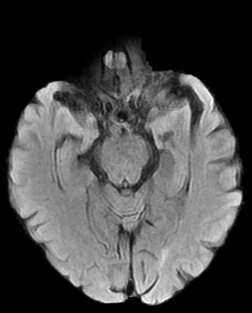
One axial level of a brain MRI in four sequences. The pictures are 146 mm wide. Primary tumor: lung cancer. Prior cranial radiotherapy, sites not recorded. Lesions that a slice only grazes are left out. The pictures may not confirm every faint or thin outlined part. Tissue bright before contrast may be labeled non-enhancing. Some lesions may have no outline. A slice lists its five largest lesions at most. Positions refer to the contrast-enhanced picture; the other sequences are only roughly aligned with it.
FLAIR image.
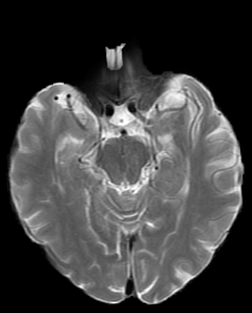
T2-weighted image.
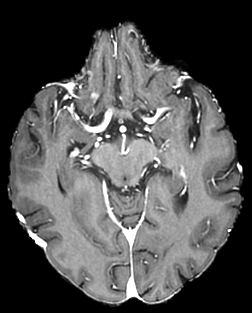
T1-weighted post-gadolinium image.
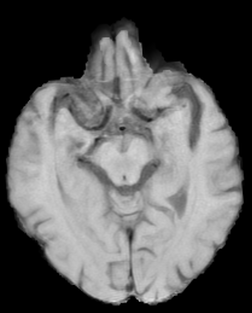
Pre-contrast T1-weighted image.
In the right frontal lobe there is a metastasis, 6 × 5 mm. There is no edema around it at this level.